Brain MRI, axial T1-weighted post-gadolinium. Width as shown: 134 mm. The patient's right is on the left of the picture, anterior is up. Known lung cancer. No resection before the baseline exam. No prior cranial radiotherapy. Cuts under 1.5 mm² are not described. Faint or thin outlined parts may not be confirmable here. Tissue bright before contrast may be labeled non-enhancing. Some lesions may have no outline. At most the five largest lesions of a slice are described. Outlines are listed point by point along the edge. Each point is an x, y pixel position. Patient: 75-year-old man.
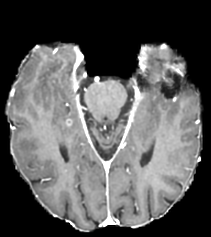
In the right temporal lobe there is an enhancing nodule, 6 × 6 mm. In the picture: outline 67,118 71,118 74,121 73,126 69,128 66,126 65,122.